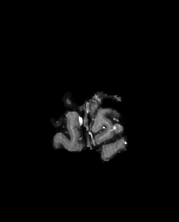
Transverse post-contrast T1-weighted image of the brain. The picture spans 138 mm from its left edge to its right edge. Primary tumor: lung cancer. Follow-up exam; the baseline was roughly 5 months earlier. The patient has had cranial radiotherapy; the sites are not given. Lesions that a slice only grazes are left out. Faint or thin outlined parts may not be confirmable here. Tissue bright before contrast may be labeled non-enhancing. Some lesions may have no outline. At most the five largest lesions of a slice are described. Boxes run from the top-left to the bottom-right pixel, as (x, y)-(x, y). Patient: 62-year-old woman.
An enhancing nodule in the left frontoparietal region measures 7 × 5 mm in three parts. Location in the picture: parts at box (114, 125)-(116, 129) and box (118, 130)-(121, 132) and box (119, 125)-(121, 128).